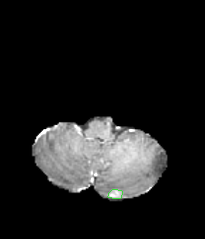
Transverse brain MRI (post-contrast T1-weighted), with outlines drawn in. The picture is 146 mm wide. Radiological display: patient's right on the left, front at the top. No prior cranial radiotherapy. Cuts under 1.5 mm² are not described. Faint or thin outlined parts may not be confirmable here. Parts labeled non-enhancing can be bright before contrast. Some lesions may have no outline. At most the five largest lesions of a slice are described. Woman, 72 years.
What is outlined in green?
There is an enhancing metastasis in the left cerebellar hemisphere, measuring 11 × 7 mm.